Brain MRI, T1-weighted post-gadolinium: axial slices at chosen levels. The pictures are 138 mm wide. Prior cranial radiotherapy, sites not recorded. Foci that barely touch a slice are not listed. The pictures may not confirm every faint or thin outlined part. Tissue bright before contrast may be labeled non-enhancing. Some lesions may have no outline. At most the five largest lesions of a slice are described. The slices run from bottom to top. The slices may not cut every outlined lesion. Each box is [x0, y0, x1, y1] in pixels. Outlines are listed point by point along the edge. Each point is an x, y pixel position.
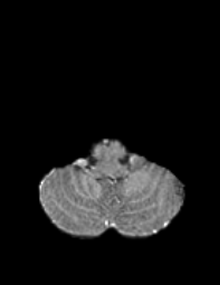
Slice 1: No metastasis is outlined at this level.
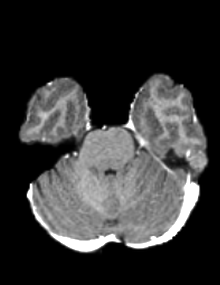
Slice 2: No metastasis recorded here.
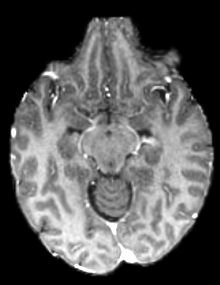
Slice 3: No metastasis is outlined at this level.
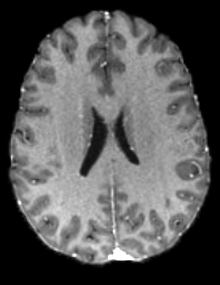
Slice 4: No metastasis recorded here.
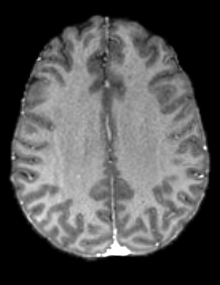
Slice 5: Enhancing nodule in the right parietal lobe, 3 mm, box [37, 217, 41, 221].
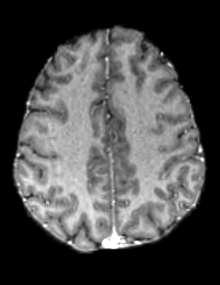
Slice 6: No metastasis is outlined at this level.
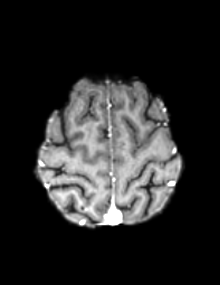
Slice 7: Enhancing lesion in the right parietal lobe, 2 mm, box [84, 207, 87, 210].
- The exam shows two outlined metastases, 0.03 mL in all.
- The largest by volume, 3 mm, is in the right parietal lobe.